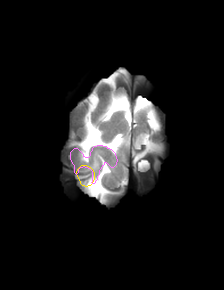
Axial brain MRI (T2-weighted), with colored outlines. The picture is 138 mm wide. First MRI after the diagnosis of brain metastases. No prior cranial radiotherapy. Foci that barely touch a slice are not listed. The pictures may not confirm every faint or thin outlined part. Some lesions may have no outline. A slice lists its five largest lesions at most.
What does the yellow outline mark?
A metastasis, 13 × 10 mm, lies in the right frontoparietal region.
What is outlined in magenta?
Edema, covering 3.0 cm² of this slice.